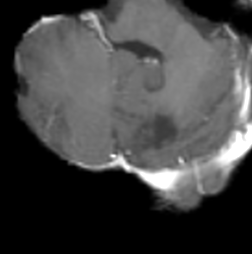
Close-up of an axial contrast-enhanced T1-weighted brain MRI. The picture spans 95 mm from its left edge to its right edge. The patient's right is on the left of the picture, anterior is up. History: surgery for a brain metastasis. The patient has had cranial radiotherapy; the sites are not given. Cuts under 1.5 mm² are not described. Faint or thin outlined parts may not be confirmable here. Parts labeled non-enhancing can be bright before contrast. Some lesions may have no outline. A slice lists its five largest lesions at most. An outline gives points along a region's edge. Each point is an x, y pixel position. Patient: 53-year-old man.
- A resection cavity of 14 × 10 mm lies in the left cerebellar hemisphere. Position: outline (156, 114) (165, 114) (169, 119) (173, 120) (178, 132) (171, 142) (153, 149) (149, 147) (147, 138) (153, 134) (153, 120).
- There is a surgical cavity in the right cerebellar hemisphere, 7 × 4 mm on this slice. Position: outline (15, 79) (24, 82) (26, 92) (23, 97) (20, 97) (18, 89) (14, 85).